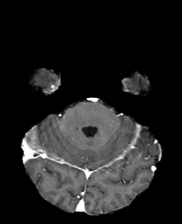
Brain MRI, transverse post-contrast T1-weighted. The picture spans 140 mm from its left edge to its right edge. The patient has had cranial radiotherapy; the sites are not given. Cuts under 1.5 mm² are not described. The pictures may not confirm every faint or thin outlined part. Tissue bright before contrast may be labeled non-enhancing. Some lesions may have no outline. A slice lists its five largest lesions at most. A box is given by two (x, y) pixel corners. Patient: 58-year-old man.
{"lesion 1": "enhancing metastasis in the right temporal lobe, 4 mm; box (50, 85)-(55, 89)"}